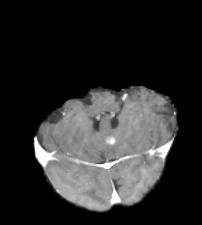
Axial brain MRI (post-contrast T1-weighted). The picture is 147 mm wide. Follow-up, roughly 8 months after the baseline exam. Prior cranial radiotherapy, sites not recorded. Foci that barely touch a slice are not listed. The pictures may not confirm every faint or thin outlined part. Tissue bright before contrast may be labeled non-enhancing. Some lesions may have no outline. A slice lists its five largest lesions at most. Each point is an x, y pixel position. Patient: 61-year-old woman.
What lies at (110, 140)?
In the cerebellum near the midline there is a metastatic lesion, 10 × 9 mm.
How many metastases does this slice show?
One: 10 × 9 mm in the cerebellum near the midline.
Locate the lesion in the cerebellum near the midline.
(110, 140).